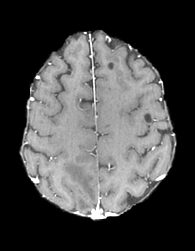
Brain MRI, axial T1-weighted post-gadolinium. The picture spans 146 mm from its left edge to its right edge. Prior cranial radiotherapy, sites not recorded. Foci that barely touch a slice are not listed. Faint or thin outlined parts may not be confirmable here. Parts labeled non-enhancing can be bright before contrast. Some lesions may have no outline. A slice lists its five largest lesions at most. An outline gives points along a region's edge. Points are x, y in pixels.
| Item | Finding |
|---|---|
| Lesion 1 | metastatic lesion in the left frontal lobe, 8 × 7 mm; outline 110,60 113,60 117,63 117,66 114,70 108,69 108,61 |
| Lesion 2 | largely non-enhancing lesion in the left frontal lobe, 10 × 7 mm; outline 146,113 150,113 153,116 154,121 151,125 147,125 144,121 143,117 |